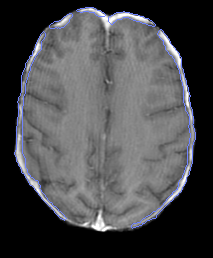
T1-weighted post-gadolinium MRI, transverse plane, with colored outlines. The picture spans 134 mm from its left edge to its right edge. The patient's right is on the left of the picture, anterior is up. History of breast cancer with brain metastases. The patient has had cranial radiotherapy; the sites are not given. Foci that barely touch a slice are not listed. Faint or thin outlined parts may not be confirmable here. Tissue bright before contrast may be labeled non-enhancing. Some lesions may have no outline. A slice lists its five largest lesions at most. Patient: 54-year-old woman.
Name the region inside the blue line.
A sheet-like enhancing lesion over the right cerebral hemisphere measures 119 mm long and up to 5 mm thick. Over the right frontal region there is a plaque-like enhancing deposit, 16 mm long and up to 5 mm thick. Over the left cerebral hemisphere there is a sheet-like enhancing lesion, 141 mm from end to end in three parts.